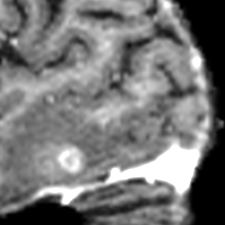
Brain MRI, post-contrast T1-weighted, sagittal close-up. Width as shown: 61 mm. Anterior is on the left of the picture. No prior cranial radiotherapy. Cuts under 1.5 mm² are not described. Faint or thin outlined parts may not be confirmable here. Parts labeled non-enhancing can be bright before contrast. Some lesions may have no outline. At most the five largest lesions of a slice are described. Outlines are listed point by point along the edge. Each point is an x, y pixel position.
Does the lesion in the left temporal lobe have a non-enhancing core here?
No non-enhancing core is outlined in it.
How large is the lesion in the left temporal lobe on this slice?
About 9 × 8 mm.